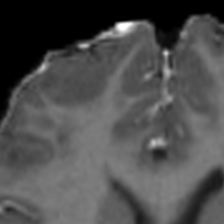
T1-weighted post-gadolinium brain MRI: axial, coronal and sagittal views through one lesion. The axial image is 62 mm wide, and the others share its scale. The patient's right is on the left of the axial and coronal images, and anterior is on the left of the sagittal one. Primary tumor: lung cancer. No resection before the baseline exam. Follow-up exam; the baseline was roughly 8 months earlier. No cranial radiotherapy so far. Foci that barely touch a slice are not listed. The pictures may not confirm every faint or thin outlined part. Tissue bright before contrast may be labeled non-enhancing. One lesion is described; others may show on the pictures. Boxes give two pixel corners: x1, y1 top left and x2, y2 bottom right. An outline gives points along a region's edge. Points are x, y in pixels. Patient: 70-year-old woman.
Axial: 12 mm long and up to 4 mm thick, box x1=98 y1=22 x2=139 y2=40.
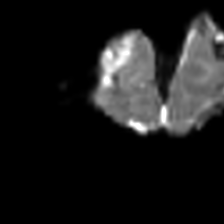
Coronal: 16 mm long and up to 6 mm thick, box x1=101 y1=34 x2=136 y2=80.
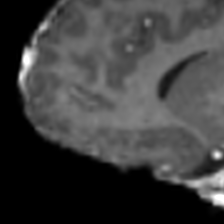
Sagittal: 16 mm long and up to 4 mm thick, outline 34,34 40,35 37,40 37,59 25,74 24,87 18,87 22,55.
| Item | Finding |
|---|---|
| Lesion | thin, surface-based enhancing metastasis over the right frontal region |
| Size | 12 mm in the axial plane and 15 mm in height, 0.25 mL |